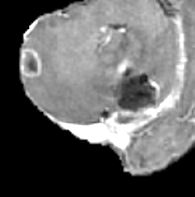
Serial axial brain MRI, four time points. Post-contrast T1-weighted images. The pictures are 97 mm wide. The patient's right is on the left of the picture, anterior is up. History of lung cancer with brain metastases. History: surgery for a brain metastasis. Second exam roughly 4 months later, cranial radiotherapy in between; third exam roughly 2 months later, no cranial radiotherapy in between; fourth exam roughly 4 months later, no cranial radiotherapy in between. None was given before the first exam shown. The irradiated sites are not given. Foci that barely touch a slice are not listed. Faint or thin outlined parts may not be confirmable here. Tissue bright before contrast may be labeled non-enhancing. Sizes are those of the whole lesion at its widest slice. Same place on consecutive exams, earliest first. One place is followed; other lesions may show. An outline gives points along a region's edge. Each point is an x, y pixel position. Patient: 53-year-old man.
First exam: 17 × 13 mm, 1.3 mL, outline 26,47 35,49 38,52 38,55 42,58 41,76 25,78 21,75 19,69 19,58 21,55 21,49.
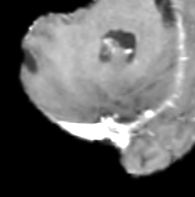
Second exam: surgical cavity.
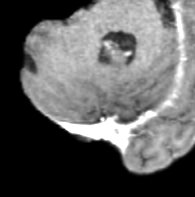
Third exam: surgical cavity.
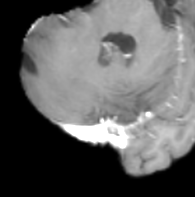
Fourth exam: surgical cavity.
Findings: The images follow a lesion in the right cerebellar hemisphere. On the second exam, it is replaced by an outlined resection cavity. On the third exam, it still has no outline. On the fourth exam, it still has no outline.
Impression: Lesion in the right cerebellar hemisphere: replaced by a cavity.